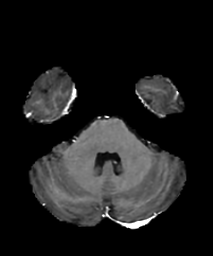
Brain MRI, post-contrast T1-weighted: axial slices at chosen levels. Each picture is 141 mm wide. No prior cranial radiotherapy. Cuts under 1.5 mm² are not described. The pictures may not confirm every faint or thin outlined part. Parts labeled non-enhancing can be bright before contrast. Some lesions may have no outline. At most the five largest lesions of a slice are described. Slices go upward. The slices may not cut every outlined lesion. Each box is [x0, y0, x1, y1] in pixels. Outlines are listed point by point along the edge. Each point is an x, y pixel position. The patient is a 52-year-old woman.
Slice 1: No metastasis is outlined at this level.
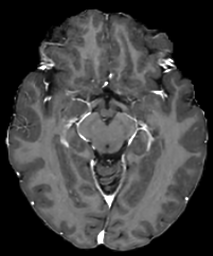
Slice 2: No lesion marked on this slice.
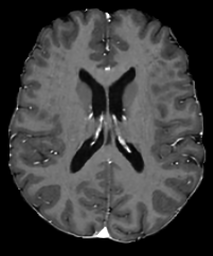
Slice 3: No lesion marked on this slice.
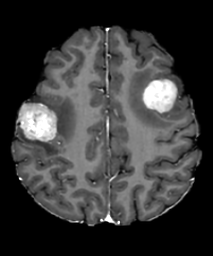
Slice 4: Metastasis in the right frontoparietal region, 32 × 26 mm; enhancing mass in the left frontal lobe, 26 × 24 mm.
Findings: Two metastases are outlined on this exam, with a total volume of 15 mL. The largest by volume lies in the right frontoparietal region and measures 32 × 26 mm.
Impression: Multiple brain metastases.